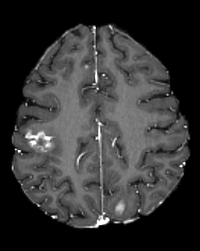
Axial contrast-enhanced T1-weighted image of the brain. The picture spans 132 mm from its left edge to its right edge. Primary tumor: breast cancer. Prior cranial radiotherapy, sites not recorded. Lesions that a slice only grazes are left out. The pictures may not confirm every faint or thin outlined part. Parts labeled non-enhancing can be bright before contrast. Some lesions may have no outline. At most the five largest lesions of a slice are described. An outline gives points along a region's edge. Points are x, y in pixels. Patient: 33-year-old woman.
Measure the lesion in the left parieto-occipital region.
About 8 × 6 mm.
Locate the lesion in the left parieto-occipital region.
Outline 120,202 125,204 125,208 122,213 117,213 115,211 115,206.